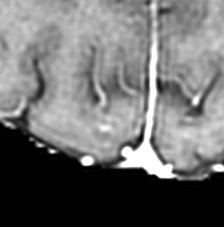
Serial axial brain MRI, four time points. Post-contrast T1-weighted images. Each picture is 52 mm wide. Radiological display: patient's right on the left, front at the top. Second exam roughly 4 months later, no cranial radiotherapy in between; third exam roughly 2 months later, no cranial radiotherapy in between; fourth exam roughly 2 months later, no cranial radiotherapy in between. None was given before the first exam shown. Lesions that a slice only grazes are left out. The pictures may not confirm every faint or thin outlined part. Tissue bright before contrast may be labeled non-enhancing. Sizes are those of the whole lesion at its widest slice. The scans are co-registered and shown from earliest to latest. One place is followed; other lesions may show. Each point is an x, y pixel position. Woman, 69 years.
First exam: 4 mm, 0.01 mL, (104, 128).
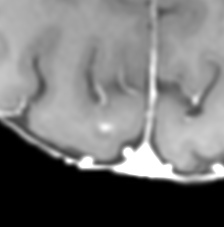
Second exam: 4 mm, 0.02 mL, (106, 127).
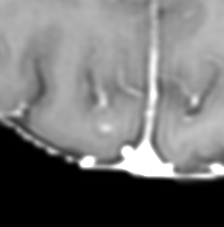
Third exam: 4 mm, 0.02 mL, (106, 127).
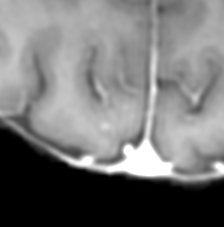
Fourth exam: 3 mm, 0.008 mL, faint, (105, 125).
Target: a lesion in the right parieto-occipital region. On the second exam, it measures 4 mm against 4 mm before (volume 0.01 to 0.02 mL). On the third exam, it measures 4 mm, previously 4 mm (volume 0.02 to 0.02 mL). On the fourth exam, it measures 3 mm, previously 4 mm (volume 0.02 to 0.008 mL).